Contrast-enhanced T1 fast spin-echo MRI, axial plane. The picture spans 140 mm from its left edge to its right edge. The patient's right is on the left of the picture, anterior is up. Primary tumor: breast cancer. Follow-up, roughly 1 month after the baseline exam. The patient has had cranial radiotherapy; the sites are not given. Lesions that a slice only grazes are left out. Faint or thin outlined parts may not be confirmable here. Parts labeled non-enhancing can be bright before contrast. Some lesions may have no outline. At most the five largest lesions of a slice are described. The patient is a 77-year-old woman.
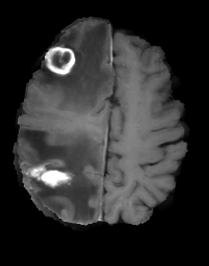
- Two metastases lie at this level.
- An enhancing metastasis, 18 × 10 mm, lies in the right parietal lobe.
- An enhancing mass, 22 × 22 mm, lies in the right frontal lobe. It is ring-enhancing.